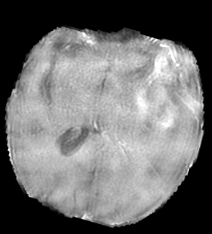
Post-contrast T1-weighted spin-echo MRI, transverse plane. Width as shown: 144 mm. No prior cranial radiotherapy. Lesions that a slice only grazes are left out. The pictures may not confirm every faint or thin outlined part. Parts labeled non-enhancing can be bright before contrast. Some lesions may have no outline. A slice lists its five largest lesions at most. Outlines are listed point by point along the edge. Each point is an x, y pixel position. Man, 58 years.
Findings: There is a surgical cavity in the left temporal lobe, 24 × 18 mm on this slice. Position: outline 178,67 187,70 192,100 177,102 171,95 171,74. Enhancement along the surgical cavity, 46 × 26 mm in two parts, lies in the left cerebral hemisphere. Location in the picture: parts at outline 162,67 168,94 177,106 180,117 179,127 176,130 169,130 161,135 152,133 152,128 147,121 147,114 141,109 141,104 149,80 156,76 157,70 and outline 143,89 144,91 143,92 141,91.
Impression: Enhancing tissue at the cavity margin in the left cerebral hemisphere.